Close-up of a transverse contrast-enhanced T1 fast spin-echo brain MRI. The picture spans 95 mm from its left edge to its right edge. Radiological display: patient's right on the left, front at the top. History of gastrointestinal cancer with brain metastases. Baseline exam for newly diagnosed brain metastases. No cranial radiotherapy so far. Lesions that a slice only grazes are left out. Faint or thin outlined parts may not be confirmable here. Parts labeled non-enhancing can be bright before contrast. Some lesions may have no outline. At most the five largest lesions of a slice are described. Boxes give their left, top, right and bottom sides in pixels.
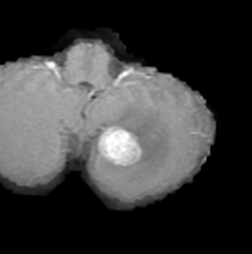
- An enhancing metastasis, 17 × 13 mm, lies in the left cerebellar hemisphere. Location in the picture: box left=98, top=126, right=141, bottom=166.